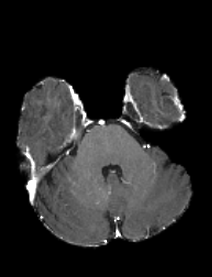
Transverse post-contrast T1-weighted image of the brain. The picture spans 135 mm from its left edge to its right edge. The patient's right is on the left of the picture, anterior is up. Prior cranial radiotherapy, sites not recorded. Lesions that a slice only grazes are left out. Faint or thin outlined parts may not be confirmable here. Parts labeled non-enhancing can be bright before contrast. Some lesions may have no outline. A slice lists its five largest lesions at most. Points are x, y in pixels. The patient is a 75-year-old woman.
- Over the left temporal region there is a thin, surface-based enhancing metastasis, 16 mm long and up to 5 mm thick. Position: (176, 100).